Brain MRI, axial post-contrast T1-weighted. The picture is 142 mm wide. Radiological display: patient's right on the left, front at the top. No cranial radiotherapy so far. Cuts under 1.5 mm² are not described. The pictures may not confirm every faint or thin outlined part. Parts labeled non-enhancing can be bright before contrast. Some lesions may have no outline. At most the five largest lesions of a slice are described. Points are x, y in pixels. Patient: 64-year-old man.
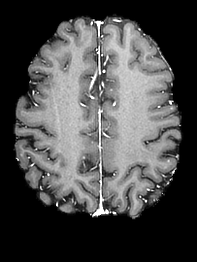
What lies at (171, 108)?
In the left frontal lobe there is an enhancing nodule, 2 mm.